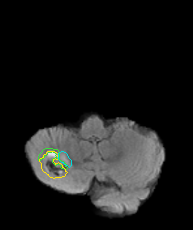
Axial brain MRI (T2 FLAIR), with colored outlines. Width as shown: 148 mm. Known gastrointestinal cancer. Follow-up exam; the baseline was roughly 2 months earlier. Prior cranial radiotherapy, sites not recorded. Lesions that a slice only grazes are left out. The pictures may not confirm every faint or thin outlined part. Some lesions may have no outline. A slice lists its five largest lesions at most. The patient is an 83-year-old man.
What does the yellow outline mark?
A resection cavity of 23 × 19 mm lies in the right cerebellar hemisphere.
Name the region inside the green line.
Outlined tumor tissue in the right cerebellar hemisphere measures 23 mm long and up to 4 mm thick.
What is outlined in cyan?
FLAIR-bright signal (edema or treatment change), covering 0.6 cm² of this slice.